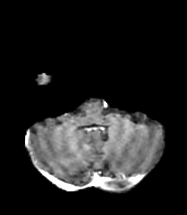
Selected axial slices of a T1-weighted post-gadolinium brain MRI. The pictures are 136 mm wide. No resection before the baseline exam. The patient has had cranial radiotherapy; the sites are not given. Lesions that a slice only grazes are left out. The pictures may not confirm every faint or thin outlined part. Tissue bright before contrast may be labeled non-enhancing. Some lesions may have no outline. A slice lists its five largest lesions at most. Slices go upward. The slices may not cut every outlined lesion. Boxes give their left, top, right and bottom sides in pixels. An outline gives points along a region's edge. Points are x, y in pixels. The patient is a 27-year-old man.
Slice 1: No metastasis recorded here.
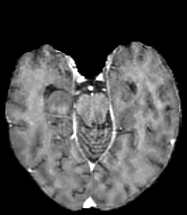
Slice 2: No metastasis is outlined at this level.
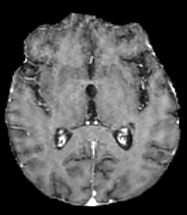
Slice 3: No lesion marked on this slice.
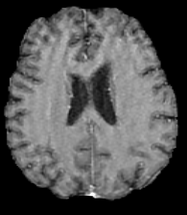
Slice 4: No metastasis is outlined at this level.
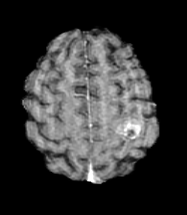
Slice 5: Lesion in the left frontoparietal region, 23 × 15 mm.
{"metastasis": "single, 23 × 15 mm in the left frontoparietal region, 4.0 mL"}